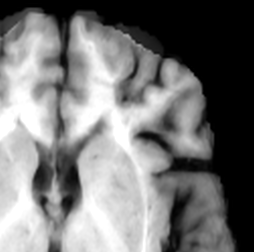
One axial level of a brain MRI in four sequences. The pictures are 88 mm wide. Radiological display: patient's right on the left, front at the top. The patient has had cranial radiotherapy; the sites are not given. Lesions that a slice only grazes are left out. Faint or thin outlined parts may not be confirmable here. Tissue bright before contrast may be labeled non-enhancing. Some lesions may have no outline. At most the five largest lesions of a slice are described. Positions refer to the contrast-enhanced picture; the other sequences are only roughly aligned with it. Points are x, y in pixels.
Unenhanced T1-weighted image.
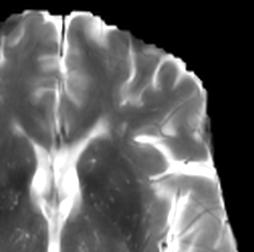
T2-weighted image.
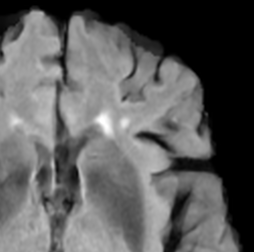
FLAIR image.
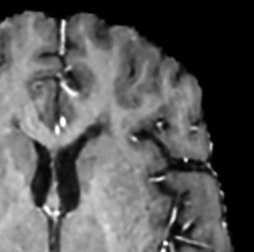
Post-contrast T1-weighted image.
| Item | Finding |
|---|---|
| Lesion 1 | enhancing metastasis in the paramedian frontal region, 8 × 4 mm; (67, 89) |